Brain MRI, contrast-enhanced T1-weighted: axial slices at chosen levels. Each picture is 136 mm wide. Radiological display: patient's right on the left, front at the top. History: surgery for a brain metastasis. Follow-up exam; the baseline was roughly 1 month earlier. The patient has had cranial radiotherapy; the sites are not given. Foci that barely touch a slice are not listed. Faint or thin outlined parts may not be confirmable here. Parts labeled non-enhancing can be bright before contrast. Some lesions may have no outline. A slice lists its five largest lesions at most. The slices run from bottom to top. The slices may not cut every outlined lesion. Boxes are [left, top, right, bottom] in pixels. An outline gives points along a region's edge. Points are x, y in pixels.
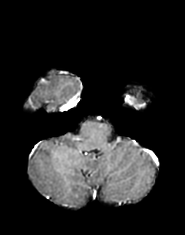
Slice 1: No metastasis is outlined at this level.
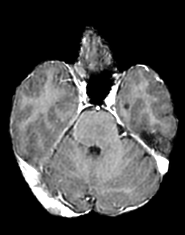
Slice 2: No lesion marked on this slice.
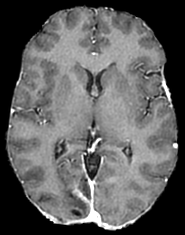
Slice 3: Enhancement along the surgical cavity in the right parieto-occipital region, 16 mm long and up to 5 mm thick, outline 76,185 78,185 78,188 80,190 81,190 82,192 83,192 83,194 87,197 88,197 88,199 89,200 88,203 83,202 82,200 78,199 78,198 73,193 73,190 74,189 74,186; surgical cavity in the right parieto-occipital region, 15 × 9 mm; box [78, 181, 91, 200].
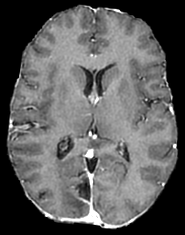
Slice 4: Enhancement along the surgical cavity in the right parieto-occipital region, 10 × 4 mm, outline 76,195 88,201 87,203 81,202 76,198; surgical cavity in the right parieto-occipital region, 18 × 12 mm; box [74, 178, 91, 202].
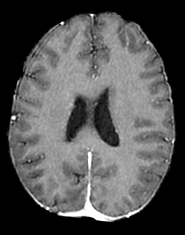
Slice 5: No lesion marked on this slice.
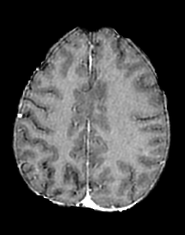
Slice 6: No metastasis is outlined at this level.
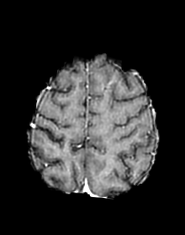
Slice 7: No metastasis is outlined at this level.
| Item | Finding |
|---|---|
| Cavity | in the right parieto-occipital region, 18 × 12 mm, with 0.65 mL of enhancing tissue at its margin |